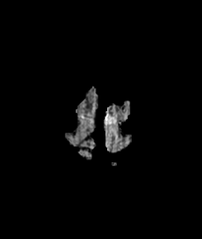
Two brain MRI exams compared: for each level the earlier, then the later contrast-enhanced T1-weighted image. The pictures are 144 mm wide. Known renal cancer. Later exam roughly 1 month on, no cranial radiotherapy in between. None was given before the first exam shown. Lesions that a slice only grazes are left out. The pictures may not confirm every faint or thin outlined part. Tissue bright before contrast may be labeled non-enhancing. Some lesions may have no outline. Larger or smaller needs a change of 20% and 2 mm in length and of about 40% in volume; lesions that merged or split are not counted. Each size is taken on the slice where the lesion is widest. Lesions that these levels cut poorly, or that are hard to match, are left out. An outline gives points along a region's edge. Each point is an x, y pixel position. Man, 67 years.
Level 1, earlier: lesion in the left frontal region, 8 mm, outline 109,115 117,119 115,125 112,123 108,125 107,118.
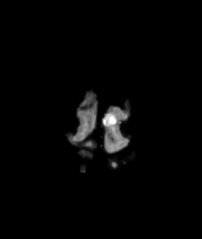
Level 1, later: the lesion in the left frontal region has grown from 8 to 10 mm (volume 0.13 to 0.35 mL), outline 107,113 113,114 116,117 117,121 116,124 111,126 105,125 106,123 105,117.
Outlined metastases on the whole exam: one earlier, one now. Their volume is 0.35 mL, previously 0.13 mL. Among the lesions described: one larger.